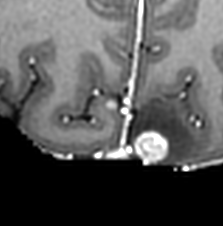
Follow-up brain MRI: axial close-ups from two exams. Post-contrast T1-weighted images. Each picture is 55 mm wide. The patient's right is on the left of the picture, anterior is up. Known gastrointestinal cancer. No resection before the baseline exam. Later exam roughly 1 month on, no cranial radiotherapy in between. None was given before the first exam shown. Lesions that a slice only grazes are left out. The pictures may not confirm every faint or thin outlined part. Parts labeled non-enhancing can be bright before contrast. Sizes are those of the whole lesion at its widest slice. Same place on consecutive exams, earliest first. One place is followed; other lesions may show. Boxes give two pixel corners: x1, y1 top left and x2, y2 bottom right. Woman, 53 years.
First exam: 10 × 8 mm, 0.32 mL, box x1=134 y1=131 x2=168 y2=163.
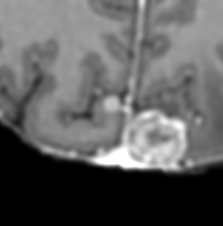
Second exam: 17 × 15 mm, 1.9 mL, box x1=129 y1=107 x2=188 y2=168.
{"lesion": "lesion in the left parieto-occipital region", "second exam": "increased from 10 to 17 mm (volume 0.32 to 1.9 mL)"}